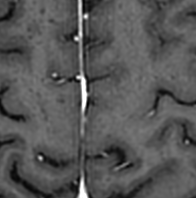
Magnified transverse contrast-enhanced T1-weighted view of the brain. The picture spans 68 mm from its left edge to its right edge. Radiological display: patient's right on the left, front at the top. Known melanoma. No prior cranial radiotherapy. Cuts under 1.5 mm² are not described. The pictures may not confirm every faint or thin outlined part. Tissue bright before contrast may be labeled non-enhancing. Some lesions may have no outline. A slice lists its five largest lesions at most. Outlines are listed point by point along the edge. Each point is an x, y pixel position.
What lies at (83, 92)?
In the paramedian frontoparietal region there is a metastatic lesion, 8 × 2 mm.
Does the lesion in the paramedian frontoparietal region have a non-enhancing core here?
No non-enhancing core is outlined in it.